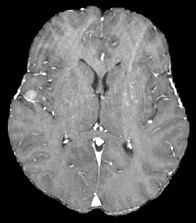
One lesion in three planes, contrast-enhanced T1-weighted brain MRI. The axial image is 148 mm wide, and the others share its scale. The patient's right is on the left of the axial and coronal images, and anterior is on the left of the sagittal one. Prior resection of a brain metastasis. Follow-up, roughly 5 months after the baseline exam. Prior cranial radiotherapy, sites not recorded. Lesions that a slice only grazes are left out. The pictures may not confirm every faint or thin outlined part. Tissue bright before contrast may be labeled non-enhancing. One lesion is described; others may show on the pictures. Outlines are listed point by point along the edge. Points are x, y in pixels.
Axial: 10 × 9 mm, outline 29,89 34,89 36,91 36,98 32,101 29,101 25,98 25,92.
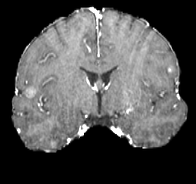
Coronal: 11 × 9 mm, outline 33,86 36,88 36,95 29,100 24,95 26,88.
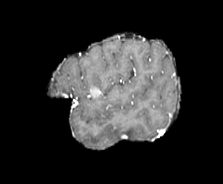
Sagittal: 10 × 9 mm, outline 91,87 97,87 101,91 101,96 97,100 93,100 89,93.
The images show an enhancing metastasis in the right frontotemporal region. Overall size: 10 × 9 mm axially, 10 mm craniocaudally; volume 0.34 mL.